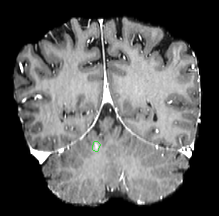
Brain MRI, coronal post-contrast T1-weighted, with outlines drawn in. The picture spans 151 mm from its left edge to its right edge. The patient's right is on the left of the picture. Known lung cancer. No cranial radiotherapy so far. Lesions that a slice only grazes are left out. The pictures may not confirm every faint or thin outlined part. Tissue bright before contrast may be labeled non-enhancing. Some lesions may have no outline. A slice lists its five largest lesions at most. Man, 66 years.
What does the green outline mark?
There is an enhancing lesion in the right medial cerebellum, measuring 7 × 6 mm.